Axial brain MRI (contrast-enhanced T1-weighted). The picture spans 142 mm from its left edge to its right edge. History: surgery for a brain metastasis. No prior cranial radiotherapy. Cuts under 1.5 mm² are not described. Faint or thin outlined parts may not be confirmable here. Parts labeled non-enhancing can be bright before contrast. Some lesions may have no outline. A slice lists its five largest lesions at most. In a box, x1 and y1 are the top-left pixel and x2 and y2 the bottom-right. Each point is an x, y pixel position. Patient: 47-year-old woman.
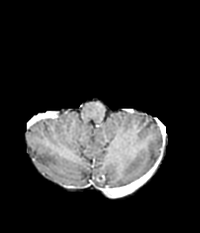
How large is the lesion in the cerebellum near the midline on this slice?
About 8 × 6 mm.
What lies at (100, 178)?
An enhancing lesion in the cerebellum near the midline measures 8 × 6 mm. A non-enhancing core lies within it.
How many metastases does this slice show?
Two: 2 mm in the right cerebellar hemisphere and 8 × 6 mm in the cerebellum near the midline.